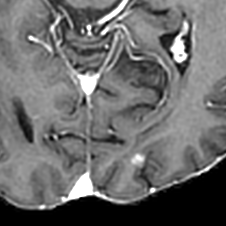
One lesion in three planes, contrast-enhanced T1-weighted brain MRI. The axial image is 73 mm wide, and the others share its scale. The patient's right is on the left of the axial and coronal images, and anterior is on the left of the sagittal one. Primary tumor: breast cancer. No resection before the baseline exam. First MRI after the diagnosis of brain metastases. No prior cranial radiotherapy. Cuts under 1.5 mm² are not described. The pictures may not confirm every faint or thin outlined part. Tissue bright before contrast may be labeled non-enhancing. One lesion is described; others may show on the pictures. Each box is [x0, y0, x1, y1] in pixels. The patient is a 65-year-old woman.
Axial: 6 × 4 mm, box [132, 153, 147, 167].
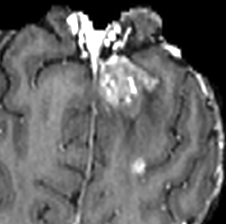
Coronal: 6 × 6 mm, box [132, 158, 147, 175].
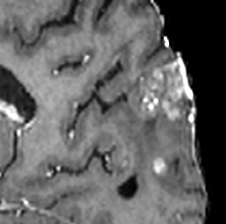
Sagittal: 5 × 5 mm, box [153, 158, 167, 174].
Findings: There is an enhancing metastasis in the left occipital lobe. Overall size: 6 × 4 mm axially, 6 mm craniocaudally; volume 0.06 mL.